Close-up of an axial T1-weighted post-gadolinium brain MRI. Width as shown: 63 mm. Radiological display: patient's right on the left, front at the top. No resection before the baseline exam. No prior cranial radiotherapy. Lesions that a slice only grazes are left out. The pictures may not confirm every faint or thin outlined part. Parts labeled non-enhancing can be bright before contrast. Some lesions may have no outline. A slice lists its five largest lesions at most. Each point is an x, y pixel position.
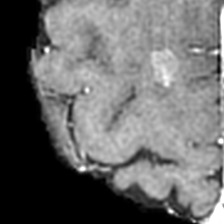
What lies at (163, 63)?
A metastasis in the right frontal lobe measures 11 × 9 mm.
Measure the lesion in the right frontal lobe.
About 11 × 9 mm.
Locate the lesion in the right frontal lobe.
(163, 63).